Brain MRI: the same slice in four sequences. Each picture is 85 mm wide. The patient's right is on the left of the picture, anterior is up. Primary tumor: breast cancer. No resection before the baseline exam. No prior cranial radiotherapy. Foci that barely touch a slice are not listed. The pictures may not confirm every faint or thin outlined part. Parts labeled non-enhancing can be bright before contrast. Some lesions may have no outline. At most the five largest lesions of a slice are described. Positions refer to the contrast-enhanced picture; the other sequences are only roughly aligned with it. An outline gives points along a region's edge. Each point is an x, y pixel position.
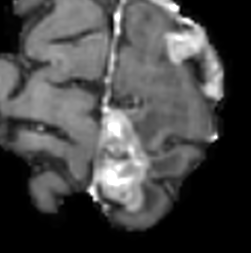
T1-weighted post-gadolinium image.
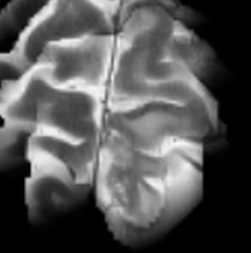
T2-weighted image.
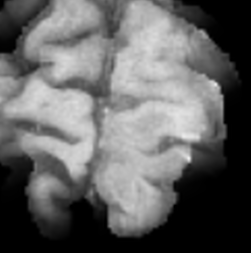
Pre-contrast T1-weighted image.
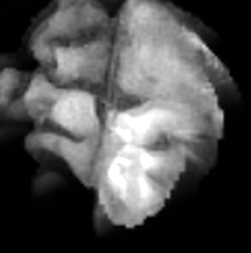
T2 FLAIR image.
In the left frontoparietal region there is an enhancing lesion, 36 × 19 mm. It is partly non-enhancing. Surrounding edema measures 44 × 22 mm on this slice. Position: outline 109,109 134,110 132,125 149,158 143,203 134,213 107,198 97,180. An enhancing mass, 27 × 15 mm, lies in the left frontal lobe. Surrounding edema measures 38 × 25 mm on this slice. Location in the picture: outline 171,28 199,28 215,50 223,70 221,88 216,95 208,96 202,92 205,72 201,56 192,56 181,66 175,66 169,60 167,49 163,46 163,34.